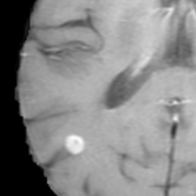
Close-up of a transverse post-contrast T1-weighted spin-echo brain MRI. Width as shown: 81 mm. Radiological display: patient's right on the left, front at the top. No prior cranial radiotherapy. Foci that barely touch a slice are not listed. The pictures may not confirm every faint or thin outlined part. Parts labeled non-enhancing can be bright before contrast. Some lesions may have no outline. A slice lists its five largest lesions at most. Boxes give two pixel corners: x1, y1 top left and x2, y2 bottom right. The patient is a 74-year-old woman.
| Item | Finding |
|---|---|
| Lesion 1 | metastasis in the right parieto-occipital region, 9 × 9 mm, small non-enhancing parts; box x1=67 y1=135 x2=88 y2=155 |
| Lesion 2 | lesion in the left occipital lobe, 2 mm, faint; box x1=191 y1=191 x2=195 y2=194 |